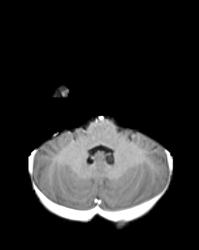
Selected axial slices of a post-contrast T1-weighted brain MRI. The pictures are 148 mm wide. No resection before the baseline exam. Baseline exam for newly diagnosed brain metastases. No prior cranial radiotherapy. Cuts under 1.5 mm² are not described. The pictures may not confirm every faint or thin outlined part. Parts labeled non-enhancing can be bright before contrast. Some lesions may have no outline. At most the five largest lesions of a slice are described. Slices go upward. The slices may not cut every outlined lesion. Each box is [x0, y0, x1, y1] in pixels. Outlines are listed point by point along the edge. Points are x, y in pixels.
Slice 1: No metastasis recorded here.
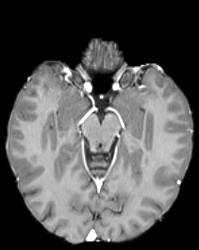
Slice 2: No lesion marked on this slice.
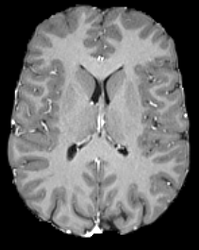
Slice 3: No metastasis recorded here.
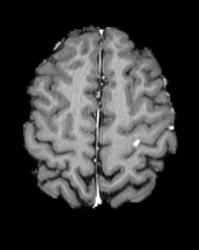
Slice 4: Metastasis in the left frontoparietal region, 9 × 6 mm, outline 135,139 141,139 141,143 138,146 138,148 132,147 132,142.
One metastasis of 9 × 6 mm (0.21 mL) lies in the left frontoparietal region.